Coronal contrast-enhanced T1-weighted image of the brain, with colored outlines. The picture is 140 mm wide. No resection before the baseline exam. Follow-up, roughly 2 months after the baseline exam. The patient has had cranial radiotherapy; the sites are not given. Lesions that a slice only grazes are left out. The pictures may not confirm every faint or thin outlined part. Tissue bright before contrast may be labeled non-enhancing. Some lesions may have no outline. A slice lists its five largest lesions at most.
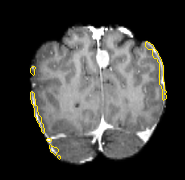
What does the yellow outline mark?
There is a thin, surface-based enhancing metastasis on the right, measuring 73 mm from end to end in five parts. A plaque-like enhancing deposit over the left parieto-occipital region measures 46 mm long and up to 4 mm thick.